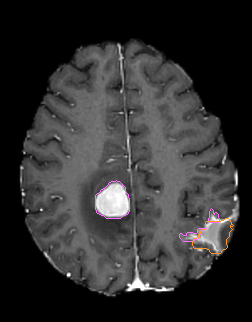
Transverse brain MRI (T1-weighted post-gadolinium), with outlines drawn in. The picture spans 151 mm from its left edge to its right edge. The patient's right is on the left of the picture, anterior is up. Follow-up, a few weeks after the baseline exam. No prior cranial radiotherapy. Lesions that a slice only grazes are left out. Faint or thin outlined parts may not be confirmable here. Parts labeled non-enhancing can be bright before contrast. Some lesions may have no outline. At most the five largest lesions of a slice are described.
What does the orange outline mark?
There is a surgical cavity in the left parieto-occipital region, 27 × 20 mm on this slice.
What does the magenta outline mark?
An enhancing metastasis in the right frontoparietal region measures 23 × 22 mm. Enhancement along the surgical cavity over the left parietal region measures 27 mm from end to end in two parts.